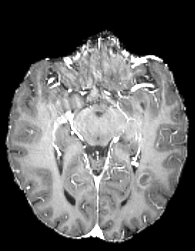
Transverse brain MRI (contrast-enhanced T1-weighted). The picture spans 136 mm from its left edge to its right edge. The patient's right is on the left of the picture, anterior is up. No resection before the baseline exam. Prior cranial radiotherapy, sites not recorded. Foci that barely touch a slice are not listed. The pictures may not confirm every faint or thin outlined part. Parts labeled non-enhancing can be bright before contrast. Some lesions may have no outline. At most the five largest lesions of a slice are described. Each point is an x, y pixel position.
- In the right temporal lobe there is a metastasis, 5 mm. Location in the picture: (16, 171).
- There is a lesion in the left cerebral hemisphere, measuring 14 × 11 mm. In the picture: (144, 180).